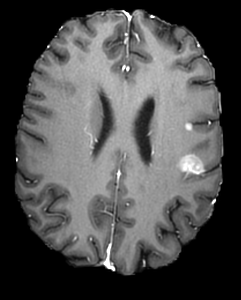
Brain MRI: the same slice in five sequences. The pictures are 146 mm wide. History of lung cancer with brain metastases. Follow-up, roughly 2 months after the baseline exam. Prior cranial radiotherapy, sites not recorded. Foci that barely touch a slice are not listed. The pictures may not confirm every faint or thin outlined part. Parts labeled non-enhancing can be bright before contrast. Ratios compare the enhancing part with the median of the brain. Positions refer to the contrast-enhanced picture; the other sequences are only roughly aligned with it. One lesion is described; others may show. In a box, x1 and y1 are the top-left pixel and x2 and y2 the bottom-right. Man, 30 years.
Post-contrast T1-weighted image.
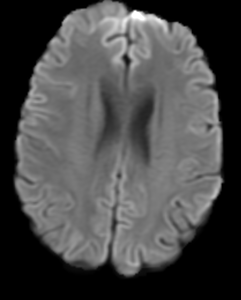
Diffusion-weighted image.
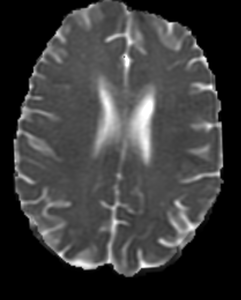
ADC map.
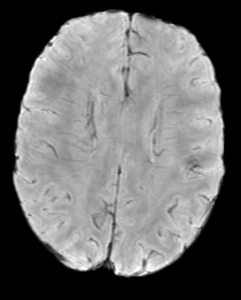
Susceptibility-weighted image.
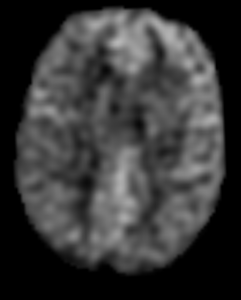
Arterial spin labeling perfusion image.
There is an enhancing lesion in the left frontoparietal region, measuring 17 × 13 mm. In the picture: box x1=178 y1=154 x2=205 y2=176. The ADC of the enhancing part is about 0.9 times that of brain. There is no marked susceptibility signal loss in it. The ASL signal of the enhancing part is about 1.4 times that of brain.